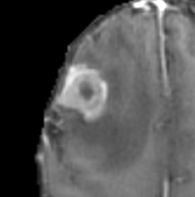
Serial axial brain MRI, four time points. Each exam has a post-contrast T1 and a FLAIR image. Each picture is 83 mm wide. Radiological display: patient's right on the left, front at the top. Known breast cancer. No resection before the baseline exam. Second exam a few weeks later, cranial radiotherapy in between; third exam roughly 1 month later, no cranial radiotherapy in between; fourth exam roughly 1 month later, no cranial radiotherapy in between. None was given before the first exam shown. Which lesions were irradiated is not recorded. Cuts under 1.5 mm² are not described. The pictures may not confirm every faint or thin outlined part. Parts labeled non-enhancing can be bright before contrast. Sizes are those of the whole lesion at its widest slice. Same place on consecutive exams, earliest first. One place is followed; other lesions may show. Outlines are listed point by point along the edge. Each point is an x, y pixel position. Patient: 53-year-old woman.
First exam: 29 × 23 mm, 6.3 mL, outline (78, 62) (100, 70) (101, 77) (107, 81) (105, 112) (94, 120) (85, 119) (76, 109) (56, 105) (67, 68).
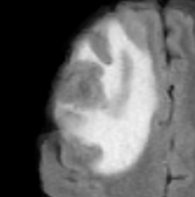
First exam, FLAIR: edema 67 × 42 mm at this level, 46 mL in all.
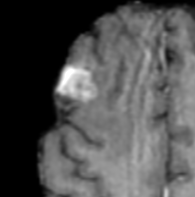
Second exam: 20 × 16 mm, 2.2 mL in two parts, outline (80, 62) (84, 62) (86, 67) (92, 71) (92, 78) (95, 81) (95, 96) (87, 102) (76, 100) (74, 97) (61, 97) (56, 92) (57, 85) (62, 81) (59, 76) (62, 74) (63, 68) (69, 64).
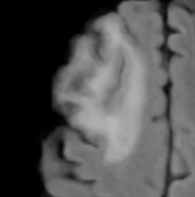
Second exam, FLAIR: edema 62 × 37 mm at this level, 23 mL in all.
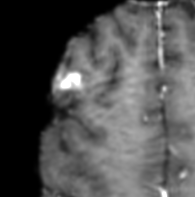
Third exam: 15 × 10 mm, 0.57 mL, outline (69, 69) (77, 69) (80, 72) (82, 88) (57, 89) (56, 79).
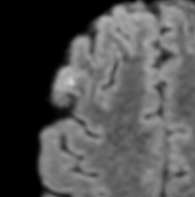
Third exam, FLAIR: edema 13 × 6 mm at this level, 0.20 mL in all.
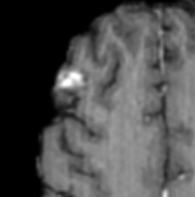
Fourth exam: 15 × 10 mm, 0.57 mL, outline (71, 67) (75, 67) (82, 74) (82, 85) (76, 89) (65, 89) (62, 91) (57, 89) (56, 82) (59, 80) (61, 69) (69, 69).
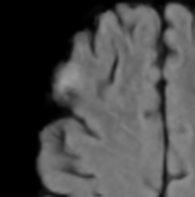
Fourth exam, FLAIR: no edema outlined at this level.
- Target: a metastasis in the right frontal lobe.
- On the second exam, it has a volume of 2.2 mL, previously 6.3 mL.
- On the third exam, it has a volume of 0.57 mL, previously 2.2 mL.
- On the fourth exam, it shows no clear change in size (15 mm, previously 15 mm).
- Over the same time the edema decreased from 46 to 0.29 mL.